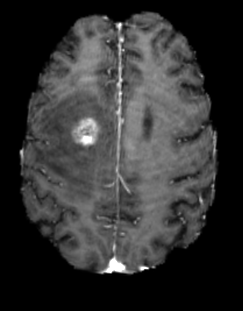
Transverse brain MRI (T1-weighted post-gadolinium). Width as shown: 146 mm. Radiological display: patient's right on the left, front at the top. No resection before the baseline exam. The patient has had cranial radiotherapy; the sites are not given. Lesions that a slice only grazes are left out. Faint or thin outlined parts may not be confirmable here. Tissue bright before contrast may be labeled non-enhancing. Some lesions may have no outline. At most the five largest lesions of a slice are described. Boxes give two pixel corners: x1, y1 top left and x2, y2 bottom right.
{"lesion 1": "enhancing metastasis in the right cerebral hemisphere, 20 × 17 mm, small non-enhancing parts; box x1=72 y1=115 x2=100 y2=148"}